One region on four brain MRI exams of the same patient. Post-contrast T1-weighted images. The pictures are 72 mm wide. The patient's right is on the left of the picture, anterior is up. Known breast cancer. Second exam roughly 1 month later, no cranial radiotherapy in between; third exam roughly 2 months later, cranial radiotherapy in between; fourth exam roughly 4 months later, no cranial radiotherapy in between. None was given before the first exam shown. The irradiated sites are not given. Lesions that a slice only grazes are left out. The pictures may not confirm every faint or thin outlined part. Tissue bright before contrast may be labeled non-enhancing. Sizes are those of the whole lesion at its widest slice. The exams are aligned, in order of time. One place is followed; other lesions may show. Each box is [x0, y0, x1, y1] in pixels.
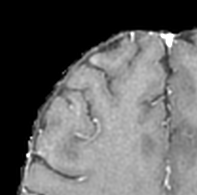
First exam: 4 mm, 0.02 mL, box [89, 55, 99, 64].
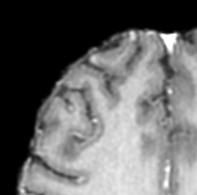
Second exam: 4 mm, 0.01 mL, box [89, 55, 97, 63].
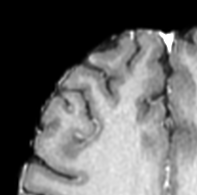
Third exam: 4 mm, 0.01 mL, box [89, 57, 97, 64].
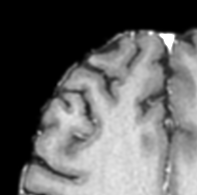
Fourth exam: 4 mm, 0.01 mL, box [88, 57, 95, 66].
- Target: a lesion in the right frontal lobe.
- On the second exam, it measures 4 mm, previously 4 mm (volume 0.02 to 0.01 mL).
- On the third exam, it measures about the same, 4 mm.
- On the fourth exam, it measures 4 mm against 4 mm before (volume 0.01 to 0.01 mL).